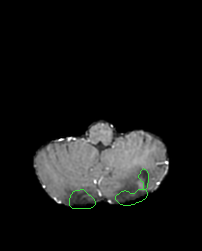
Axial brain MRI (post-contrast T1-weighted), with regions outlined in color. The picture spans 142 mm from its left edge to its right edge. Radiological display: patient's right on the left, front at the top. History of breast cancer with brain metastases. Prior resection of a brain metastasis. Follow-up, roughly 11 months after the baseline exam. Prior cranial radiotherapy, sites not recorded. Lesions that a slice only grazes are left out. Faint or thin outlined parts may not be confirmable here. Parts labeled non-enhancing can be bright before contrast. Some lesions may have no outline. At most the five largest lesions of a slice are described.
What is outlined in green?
A resection cavity of 18 × 14 mm lies in the right posterior fossa. Postoperative cavity in the left cerebellar hemisphere, 22 × 11 mm.